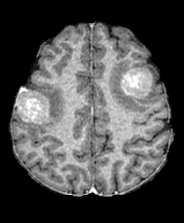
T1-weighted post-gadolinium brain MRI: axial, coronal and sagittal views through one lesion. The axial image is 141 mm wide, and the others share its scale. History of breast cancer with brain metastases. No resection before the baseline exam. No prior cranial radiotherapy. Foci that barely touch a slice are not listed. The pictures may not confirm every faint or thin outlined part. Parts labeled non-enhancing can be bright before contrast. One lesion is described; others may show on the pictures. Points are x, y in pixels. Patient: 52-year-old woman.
Axial: 32 × 27 mm, (33, 107).
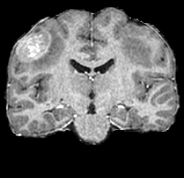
Coronal: 32 × 22 mm, (31, 47).
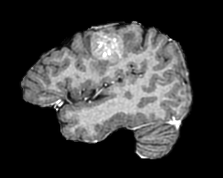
Sagittal: 30 × 25 mm, (105, 46).
The images show an enhancing lesion in the right frontoparietal region. Overall size: 32 × 27 mm axially, 26 mm craniocaudally; volume 10 mL.